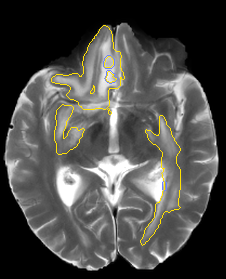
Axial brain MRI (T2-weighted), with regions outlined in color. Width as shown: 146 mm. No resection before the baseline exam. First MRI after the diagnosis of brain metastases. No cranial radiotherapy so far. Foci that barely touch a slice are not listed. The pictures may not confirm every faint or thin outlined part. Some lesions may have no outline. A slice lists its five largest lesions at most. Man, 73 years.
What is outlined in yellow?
T2-bright signal (edema), covering 21.6 cm² of this slice.
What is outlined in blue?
A lesion, 18 × 8 mm in two parts, lies near the midline. A metastasis in the left cerebral hemisphere measures 5 × 3 mm.